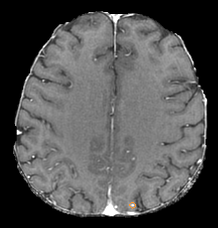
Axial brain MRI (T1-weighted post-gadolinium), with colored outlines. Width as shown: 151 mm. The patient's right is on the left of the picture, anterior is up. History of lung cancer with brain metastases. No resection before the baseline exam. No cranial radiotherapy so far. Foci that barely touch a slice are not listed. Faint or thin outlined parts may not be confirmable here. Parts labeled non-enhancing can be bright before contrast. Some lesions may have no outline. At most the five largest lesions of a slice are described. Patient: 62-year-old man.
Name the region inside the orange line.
There is an enhancing lesion in the left parieto-occipital region, measuring 4 mm.